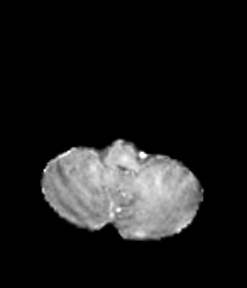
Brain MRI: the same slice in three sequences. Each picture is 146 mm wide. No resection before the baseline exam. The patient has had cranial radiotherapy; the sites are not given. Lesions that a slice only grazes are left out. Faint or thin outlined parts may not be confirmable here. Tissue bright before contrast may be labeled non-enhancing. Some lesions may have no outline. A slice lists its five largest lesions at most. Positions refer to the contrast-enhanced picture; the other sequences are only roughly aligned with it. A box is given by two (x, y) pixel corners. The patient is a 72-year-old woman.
Post-contrast T1-weighted image.
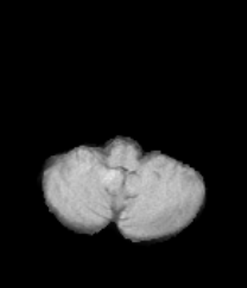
Pre-contrast T1-weighted image.
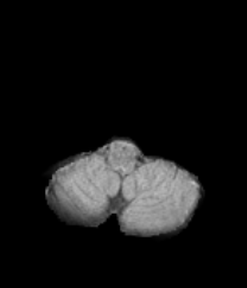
FLAIR image.
An enhancing nodule, 8 × 6 mm, lies in the left cerebellar hemisphere. There is no edema around it at this level. Location in the picture: box (134, 227)-(146, 237).